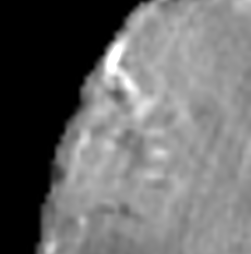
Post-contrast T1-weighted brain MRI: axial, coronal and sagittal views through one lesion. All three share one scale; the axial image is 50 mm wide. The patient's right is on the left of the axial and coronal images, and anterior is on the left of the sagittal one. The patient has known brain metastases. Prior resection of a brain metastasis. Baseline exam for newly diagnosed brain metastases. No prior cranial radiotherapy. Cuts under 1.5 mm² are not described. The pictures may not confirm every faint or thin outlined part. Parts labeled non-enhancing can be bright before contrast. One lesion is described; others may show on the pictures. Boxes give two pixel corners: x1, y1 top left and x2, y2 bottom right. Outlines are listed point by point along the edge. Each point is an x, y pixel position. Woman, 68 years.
Axial: 6 × 4 mm, outline 121,65 140,82 139,90 129,91 119,86 115,68.
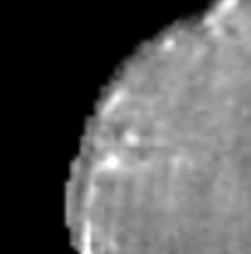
Coronal: 5 mm, box x1=125 y1=125 x2=140 y2=147.
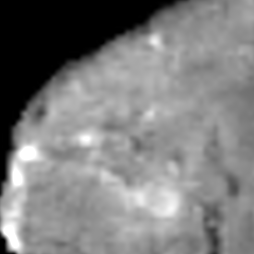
Sagittal: 5 mm, box x1=76 y1=126 x2=94 y2=147.
Findings: The images show enhancement along the surgical cavity in the right frontal lobe. It extends over 6 mm in the axial plane and 4 mm in height; volume 0.04 mL.